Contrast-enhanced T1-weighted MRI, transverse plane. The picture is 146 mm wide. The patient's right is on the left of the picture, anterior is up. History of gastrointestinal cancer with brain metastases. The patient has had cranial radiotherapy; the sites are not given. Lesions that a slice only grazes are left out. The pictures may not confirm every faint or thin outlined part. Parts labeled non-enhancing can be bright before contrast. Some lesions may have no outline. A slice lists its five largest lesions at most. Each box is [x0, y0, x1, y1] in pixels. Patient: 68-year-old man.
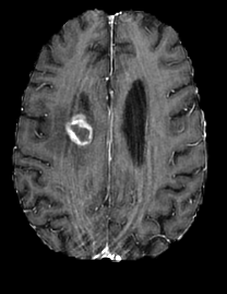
An enhancing metastasis, 22 × 18 mm, lies in the right cerebral hemisphere. Its center does not enhance. In the picture: box [64, 113, 93, 146].